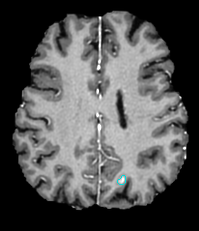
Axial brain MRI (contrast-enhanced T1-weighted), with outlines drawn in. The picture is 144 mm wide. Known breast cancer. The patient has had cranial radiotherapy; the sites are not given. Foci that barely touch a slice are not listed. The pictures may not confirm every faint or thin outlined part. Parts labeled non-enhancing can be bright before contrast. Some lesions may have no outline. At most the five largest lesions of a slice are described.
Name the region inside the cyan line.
An enhancing metastasis in the left parietal lobe measures 7 × 5 mm.